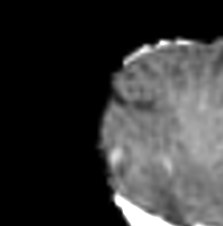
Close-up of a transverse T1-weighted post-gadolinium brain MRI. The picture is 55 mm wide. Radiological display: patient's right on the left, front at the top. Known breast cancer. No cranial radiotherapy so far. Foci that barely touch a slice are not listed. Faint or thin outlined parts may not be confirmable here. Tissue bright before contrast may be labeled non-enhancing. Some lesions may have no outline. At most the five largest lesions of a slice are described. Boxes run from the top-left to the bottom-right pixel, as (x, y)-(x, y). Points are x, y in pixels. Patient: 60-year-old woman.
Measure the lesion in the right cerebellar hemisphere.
About 6 × 4 mm.
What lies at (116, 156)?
In the right cerebellar hemisphere there is a metastasis, 6 × 4 mm.
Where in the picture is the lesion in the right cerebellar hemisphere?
Box (106, 146)-(123, 167).